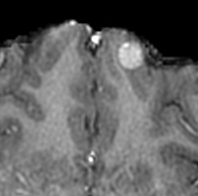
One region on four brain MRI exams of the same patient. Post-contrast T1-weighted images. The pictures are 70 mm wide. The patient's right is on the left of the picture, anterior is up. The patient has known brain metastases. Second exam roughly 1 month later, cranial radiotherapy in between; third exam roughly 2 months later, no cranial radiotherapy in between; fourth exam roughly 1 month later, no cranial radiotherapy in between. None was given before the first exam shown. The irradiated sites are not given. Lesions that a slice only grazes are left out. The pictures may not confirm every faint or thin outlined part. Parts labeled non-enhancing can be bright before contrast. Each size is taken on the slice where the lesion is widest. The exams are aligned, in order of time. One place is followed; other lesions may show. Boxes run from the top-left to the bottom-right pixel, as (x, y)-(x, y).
First exam: 10 × 9 mm, 0.45 mL, box (117, 43)-(143, 69).
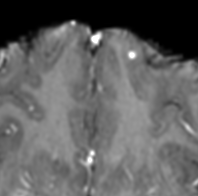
Second exam: 4 mm, 0.03 mL, box (128, 51)-(139, 59).
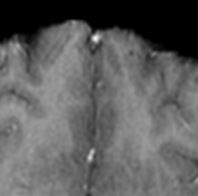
Third exam: no lesion outlined at this place.
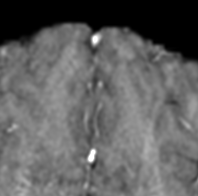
Fourth exam: no lesion outlined at this place.
Target: a metastasis in the left frontal lobe. On the second exam, it has shrunk from 10 to 4 mm. On the third exam, it is no longer outlined (previously 4 mm). On the fourth exam, it still has no outline.